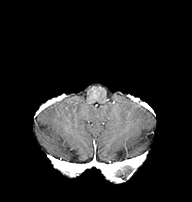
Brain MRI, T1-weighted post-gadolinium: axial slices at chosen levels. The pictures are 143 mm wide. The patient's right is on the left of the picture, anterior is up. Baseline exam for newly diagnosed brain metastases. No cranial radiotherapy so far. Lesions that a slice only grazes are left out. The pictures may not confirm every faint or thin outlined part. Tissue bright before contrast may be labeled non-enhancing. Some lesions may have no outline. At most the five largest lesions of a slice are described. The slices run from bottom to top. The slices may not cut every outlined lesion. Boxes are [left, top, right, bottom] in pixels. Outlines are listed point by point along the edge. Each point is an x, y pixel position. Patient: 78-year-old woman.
Slice 1: No lesion marked on this slice.
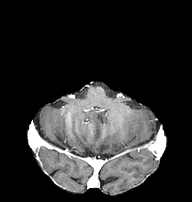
Slice 2: No lesion marked on this slice.
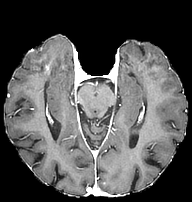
Slice 3: Enhancing metastasis in the paramedian occipital region, 2 mm.
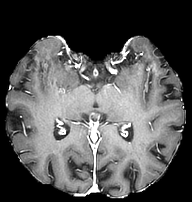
Slice 4: Poorly enhancing lesion in the right temporal lobe, 4 mm, box [26, 125, 31, 129].
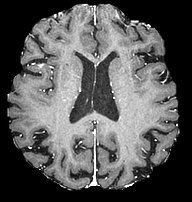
Slice 5: Enhancing metastasis in the right frontal lobe, 5 mm.
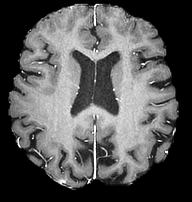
Slice 6: Enhancing lesion in the right parietal lobe, 6 × 3 mm.
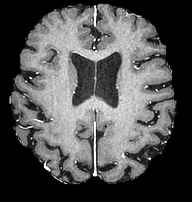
Slice 7: Metastasis in the left parietal lobe, 4 mm.
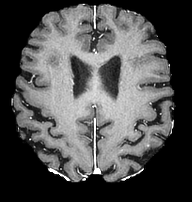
Slice 8: Metastasis in the left parietal lobe, 3 mm.
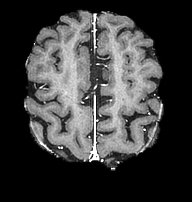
Slice 9: No metastasis is outlined at this level.
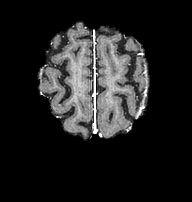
Slice 10: No metastasis recorded here.
Findings: Six metastases are outlined on this exam, with a total volume of 0.13 mL. The largest by volume lies in the right frontal lobe and measures 5 mm.
Impression: Multiple brain metastases.